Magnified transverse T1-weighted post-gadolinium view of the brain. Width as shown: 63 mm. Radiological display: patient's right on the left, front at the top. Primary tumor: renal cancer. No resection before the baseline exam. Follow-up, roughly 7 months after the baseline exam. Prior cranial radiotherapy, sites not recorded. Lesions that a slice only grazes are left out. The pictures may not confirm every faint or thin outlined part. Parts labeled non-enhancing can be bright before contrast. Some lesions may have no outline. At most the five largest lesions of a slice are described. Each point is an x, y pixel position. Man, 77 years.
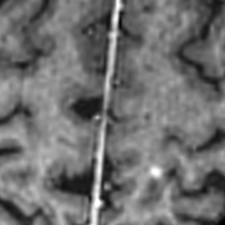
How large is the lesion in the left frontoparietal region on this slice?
About 5 × 5 mm.
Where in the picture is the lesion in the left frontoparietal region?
(155, 171).